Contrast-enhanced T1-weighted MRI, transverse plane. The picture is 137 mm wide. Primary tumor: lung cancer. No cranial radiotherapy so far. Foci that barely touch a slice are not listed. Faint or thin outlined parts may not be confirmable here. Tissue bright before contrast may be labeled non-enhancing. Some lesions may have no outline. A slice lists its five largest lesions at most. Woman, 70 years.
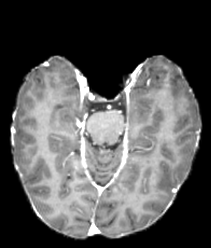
- A plaque-like enhancing deposit near the midline measures 13 mm long and up to 3 mm thick.